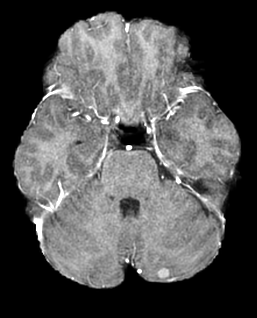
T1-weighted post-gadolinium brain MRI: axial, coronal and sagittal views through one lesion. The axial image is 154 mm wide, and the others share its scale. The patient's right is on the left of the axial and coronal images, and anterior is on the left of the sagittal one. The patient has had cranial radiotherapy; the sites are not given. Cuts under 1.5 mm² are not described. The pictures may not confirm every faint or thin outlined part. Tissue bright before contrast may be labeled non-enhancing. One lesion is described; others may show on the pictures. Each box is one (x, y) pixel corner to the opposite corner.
Axial: 8 × 7 mm, box (157, 267) to (169, 278).
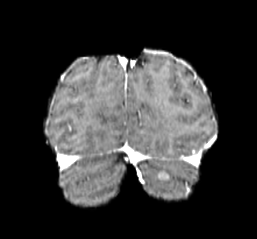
Coronal: 8 × 7 mm, box (157, 170) to (170, 181).
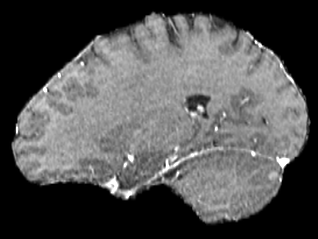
Sagittal: 7 × 7 mm, box (267, 170) to (278, 181).
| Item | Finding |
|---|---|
| Lesion | metastasis in the left cerebellar hemisphere |
| Size | 8 × 7 mm axial, 6 mm high, 0.18 mL |